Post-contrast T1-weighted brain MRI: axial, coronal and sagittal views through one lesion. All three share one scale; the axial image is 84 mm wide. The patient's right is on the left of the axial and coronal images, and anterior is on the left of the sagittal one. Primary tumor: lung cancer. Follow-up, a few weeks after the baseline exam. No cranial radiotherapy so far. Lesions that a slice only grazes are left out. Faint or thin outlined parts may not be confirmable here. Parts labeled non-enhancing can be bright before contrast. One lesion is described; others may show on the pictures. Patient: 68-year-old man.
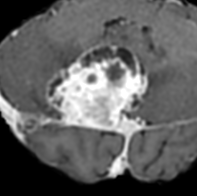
Axial: 46 × 37 mm.
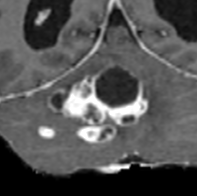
Coronal: 44 × 34 mm.
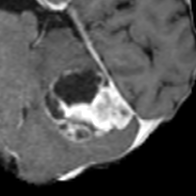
Sagittal: 39 × 35 mm.
The images show an enhancing mass in the medial cerebellum, mostly on the right. Overall size: 46 × 37 mm axially, 34 mm craniocaudally; volume 21 mL. The non-enhancing core makes up 29% of its volume.